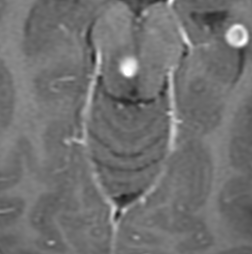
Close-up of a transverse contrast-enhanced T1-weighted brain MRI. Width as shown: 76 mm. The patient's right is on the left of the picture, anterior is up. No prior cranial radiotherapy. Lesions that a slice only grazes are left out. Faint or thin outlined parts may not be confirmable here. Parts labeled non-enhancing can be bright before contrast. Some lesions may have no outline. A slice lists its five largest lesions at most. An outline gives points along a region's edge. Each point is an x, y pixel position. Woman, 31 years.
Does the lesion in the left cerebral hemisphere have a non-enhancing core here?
Yes, a non-enhancing core is outlined in it.
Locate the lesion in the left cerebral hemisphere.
Outline 234,21 248,28 251,39 247,46 230,46 227,43 225,32.
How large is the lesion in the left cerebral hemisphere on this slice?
About 8 × 8 mm.